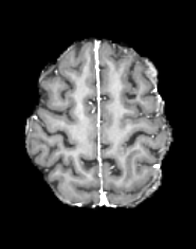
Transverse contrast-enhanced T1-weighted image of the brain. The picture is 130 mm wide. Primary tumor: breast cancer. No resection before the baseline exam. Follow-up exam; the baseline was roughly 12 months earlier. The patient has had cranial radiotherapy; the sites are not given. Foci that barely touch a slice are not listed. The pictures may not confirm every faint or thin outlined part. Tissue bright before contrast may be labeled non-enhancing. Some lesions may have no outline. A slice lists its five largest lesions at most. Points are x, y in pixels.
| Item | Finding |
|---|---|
| Cavity | in the left frontal lobe, 7 × 5 mm; (131, 97) |
| Lesion 1 | poorly enhancing lesion in the left frontoparietal region, 2 mm; (122, 151) |